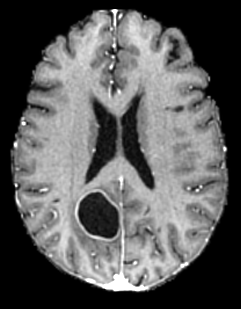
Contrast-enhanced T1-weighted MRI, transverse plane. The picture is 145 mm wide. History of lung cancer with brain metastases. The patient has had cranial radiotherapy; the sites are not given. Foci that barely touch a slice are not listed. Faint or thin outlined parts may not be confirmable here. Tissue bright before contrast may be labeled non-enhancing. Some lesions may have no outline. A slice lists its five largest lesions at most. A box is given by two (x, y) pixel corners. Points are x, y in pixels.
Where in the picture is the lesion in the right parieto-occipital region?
Box (74, 189)-(122, 242).
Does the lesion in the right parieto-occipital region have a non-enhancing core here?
Yes, a non-enhancing core is outlined in it.